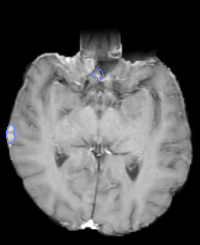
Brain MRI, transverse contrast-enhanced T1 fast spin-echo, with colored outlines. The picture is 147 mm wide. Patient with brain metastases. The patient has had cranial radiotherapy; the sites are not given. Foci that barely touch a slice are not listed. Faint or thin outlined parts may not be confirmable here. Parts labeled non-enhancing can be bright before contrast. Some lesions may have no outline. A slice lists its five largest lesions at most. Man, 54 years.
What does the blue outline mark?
In the right temporal lobe there is a metastasis, 14 × 7 mm. In the paramedian frontal region there is a lesion, 8 × 7 mm. Its enhancement is faint at this level.